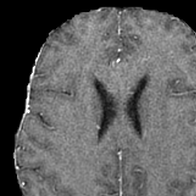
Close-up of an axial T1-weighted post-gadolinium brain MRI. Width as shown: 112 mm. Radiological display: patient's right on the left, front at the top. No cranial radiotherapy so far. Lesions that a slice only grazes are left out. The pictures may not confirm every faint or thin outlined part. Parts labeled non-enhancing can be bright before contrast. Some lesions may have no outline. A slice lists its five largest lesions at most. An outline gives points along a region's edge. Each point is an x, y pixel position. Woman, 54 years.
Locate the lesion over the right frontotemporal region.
Outline 46,42 41,54 39,63 37,65 38,67 35,70 34,81 31,87 30,96 32,107 29,110 29,115 26,115 24,118 23,128 18,137 18,164 22,170 21,173 18,173 16,171 13,158 14,148 16,145 16,134 24,114 27,98 27,85 30,82 30,75 33,72 35,59 43,46 43,43.
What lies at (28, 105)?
Over the right frontotemporal region there is a thin, surface-based enhancing metastasis, 77 mm long and up to 4 mm thick.
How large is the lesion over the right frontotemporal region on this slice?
About 77 mm long and up to 4 mm thick.